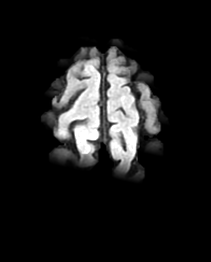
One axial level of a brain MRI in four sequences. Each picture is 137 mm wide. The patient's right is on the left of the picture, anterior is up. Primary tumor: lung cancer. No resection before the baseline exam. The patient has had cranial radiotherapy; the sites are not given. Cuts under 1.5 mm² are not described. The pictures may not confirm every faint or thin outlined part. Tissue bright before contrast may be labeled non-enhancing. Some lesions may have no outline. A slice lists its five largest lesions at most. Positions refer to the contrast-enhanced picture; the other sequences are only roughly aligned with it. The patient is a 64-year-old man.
FLAIR image.
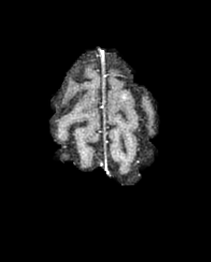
Contrast-enhanced T1-weighted image.
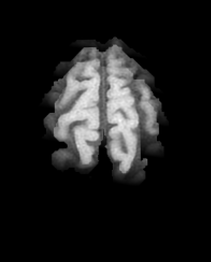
Unenhanced T1-weighted image.
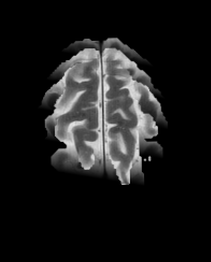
T2-weighted image.
Findings: There is an enhancing nodule in the left frontal lobe, measuring 5 × 4 mm.
Impression: Enhancing nodule in the left frontal lobe.